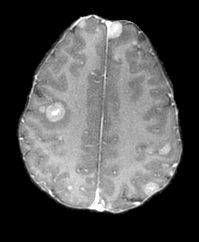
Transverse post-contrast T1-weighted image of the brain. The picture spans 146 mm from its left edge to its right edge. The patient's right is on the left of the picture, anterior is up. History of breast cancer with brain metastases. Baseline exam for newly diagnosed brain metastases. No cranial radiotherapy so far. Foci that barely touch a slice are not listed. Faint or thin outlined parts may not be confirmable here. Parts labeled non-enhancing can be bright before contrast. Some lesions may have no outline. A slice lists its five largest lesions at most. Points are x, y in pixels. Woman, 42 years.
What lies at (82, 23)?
There is an enhancing nodule in the right frontal lobe, measuring 6 × 5 mm.